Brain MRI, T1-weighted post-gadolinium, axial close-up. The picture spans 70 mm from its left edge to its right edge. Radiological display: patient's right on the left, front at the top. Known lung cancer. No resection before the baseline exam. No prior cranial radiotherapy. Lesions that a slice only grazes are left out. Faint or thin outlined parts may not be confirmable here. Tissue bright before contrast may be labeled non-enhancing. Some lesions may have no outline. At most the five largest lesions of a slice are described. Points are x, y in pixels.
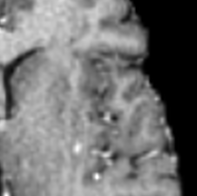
Findings: An enhancing nodule in the left deep gray matter measures 4 mm. In the picture: (76, 148).
Impression: Metastasis in the left deep gray matter.